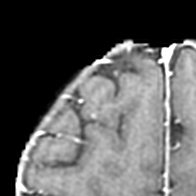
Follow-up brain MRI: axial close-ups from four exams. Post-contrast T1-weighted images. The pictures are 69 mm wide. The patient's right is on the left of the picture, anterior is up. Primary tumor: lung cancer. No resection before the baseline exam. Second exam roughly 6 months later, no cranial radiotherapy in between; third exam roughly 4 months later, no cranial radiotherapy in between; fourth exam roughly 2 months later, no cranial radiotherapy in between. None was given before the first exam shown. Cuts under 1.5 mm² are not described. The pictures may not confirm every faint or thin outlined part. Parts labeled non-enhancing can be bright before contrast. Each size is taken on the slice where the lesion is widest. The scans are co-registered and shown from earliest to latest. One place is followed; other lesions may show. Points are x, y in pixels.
First exam: 3 mm, 0.007 mL, (94, 116).
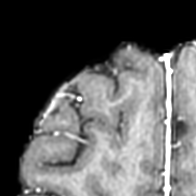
Second exam: no lesion outlined at this place.
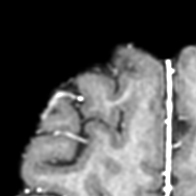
Third exam: no lesion outlined at this place.
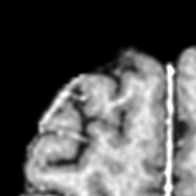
Fourth exam: no lesion outlined at this place.
Findings: Target: a lesion in the right frontal lobe. On the second exam, it is not outlined any more (3 mm before). On the third exam, it still has no outline. On the fourth exam, it still has no outline.
Impression: Lesion in the right frontal lobe: no longer outlined.